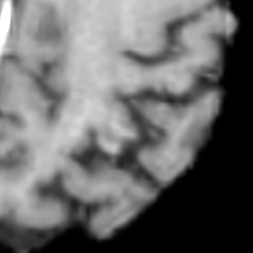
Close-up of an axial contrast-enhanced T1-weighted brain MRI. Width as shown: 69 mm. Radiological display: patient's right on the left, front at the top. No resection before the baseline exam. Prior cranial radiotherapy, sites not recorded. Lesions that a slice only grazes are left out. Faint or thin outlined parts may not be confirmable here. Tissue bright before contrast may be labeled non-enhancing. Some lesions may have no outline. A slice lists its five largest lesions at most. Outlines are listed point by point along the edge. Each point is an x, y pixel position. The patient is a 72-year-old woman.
- There is an enhancing nodule in the left parietal lobe, measuring 11 × 8 mm in two parts. A non-enhancing core lies within it. Position: parts at outline 101,141 107,141 109,143 122,141 123,145 117,147 115,151 108,152 100,145 and outline 113,122 123,126 128,133 131,133 137,128 139,130 138,141 127,141 123,136 116,136 113,133.